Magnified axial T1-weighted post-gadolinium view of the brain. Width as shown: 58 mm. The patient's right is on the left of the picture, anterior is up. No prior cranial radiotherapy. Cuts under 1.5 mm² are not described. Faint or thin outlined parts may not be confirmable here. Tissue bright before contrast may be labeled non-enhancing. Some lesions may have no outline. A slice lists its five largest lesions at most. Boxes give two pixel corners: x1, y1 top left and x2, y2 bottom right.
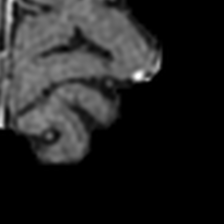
Findings: An enhancing metastasis, 3 mm, lies in the left frontoparietal region. Location in the picture: box x1=132 y1=70 x2=144 y2=81.
Impression: Enhancing lesion in the left frontoparietal region.